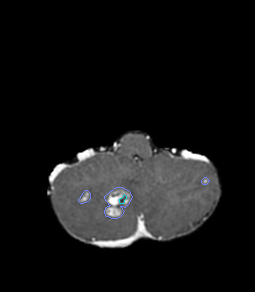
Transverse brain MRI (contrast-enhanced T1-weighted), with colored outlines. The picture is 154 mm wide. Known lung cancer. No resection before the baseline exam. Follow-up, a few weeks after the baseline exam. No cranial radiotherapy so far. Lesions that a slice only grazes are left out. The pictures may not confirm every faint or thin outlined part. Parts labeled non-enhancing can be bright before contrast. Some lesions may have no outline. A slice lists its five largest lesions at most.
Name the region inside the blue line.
An enhancing nodule, 8 × 6 mm, lies in the right cerebellar hemisphere. An enhancing mass in the medial cerebellum, mostly on the right measures 20 × 15 mm. It is partly non-enhancing. In the left cerebellar hemisphere there is an enhancing nodule, 4 mm.
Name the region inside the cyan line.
The non-enhancing core, 6 × 3 mm.